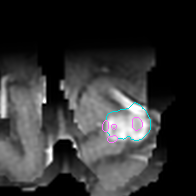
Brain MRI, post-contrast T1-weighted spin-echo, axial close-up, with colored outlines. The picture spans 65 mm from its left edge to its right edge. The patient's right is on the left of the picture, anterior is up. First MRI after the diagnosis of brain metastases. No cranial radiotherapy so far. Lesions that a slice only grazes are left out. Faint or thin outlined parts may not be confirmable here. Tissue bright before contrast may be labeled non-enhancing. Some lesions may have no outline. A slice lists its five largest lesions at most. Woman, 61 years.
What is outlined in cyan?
An enhancing lesion, 16 × 12 mm, lies in the left frontoparietal region. It has a part labeled non-enhancing.
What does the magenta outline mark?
The part labeled non-enhancing, 4 mm.